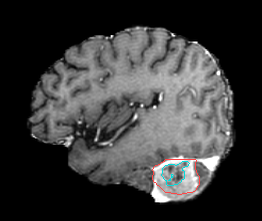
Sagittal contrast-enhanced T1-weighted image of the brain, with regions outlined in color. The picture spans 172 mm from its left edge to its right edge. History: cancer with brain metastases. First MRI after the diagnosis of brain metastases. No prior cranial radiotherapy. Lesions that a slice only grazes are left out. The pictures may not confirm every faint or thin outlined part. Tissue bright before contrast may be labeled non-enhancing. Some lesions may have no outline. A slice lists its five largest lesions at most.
Red: tumor; cyan: non-enhancing core.
- Near the tentorium on the right there is a metastasis, 32 × 26 mm. Its center does not enhance.